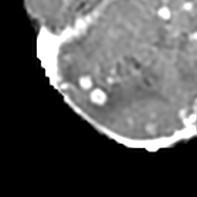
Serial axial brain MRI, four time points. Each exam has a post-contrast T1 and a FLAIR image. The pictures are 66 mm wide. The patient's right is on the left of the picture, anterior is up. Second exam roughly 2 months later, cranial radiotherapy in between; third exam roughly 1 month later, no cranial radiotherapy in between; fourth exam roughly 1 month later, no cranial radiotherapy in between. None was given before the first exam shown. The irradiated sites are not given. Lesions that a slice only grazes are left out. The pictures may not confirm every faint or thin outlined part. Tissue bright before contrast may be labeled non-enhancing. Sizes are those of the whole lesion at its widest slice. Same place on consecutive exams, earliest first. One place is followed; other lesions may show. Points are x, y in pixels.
First exam: 6 × 3 mm, 0.01 mL, parts at (108, 79) and (113, 71).
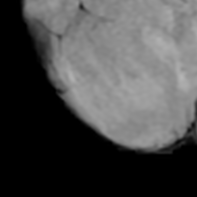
First exam, FLAIR: edema 47 × 39 mm at this level.
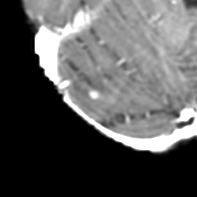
Second exam: no lesion outlined at this place.
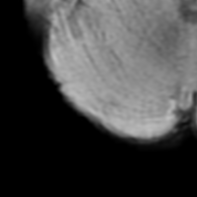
Second exam, FLAIR image.
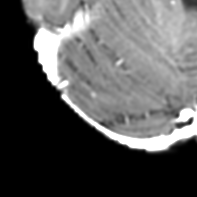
Third exam: no lesion outlined at this place.
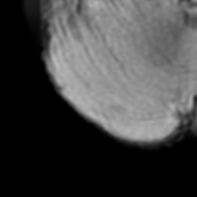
Third exam, FLAIR image.
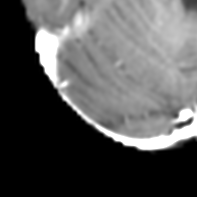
Fourth exam: no lesion outlined at this place.
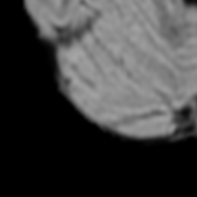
Fourth exam, FLAIR image.
- Target: a lesion in the right posterior fossa.
- On the second exam, it is no longer outlined (previously 6 mm).
- On the third exam, it still has no outline.
- On the fourth exam, it still has no outline.